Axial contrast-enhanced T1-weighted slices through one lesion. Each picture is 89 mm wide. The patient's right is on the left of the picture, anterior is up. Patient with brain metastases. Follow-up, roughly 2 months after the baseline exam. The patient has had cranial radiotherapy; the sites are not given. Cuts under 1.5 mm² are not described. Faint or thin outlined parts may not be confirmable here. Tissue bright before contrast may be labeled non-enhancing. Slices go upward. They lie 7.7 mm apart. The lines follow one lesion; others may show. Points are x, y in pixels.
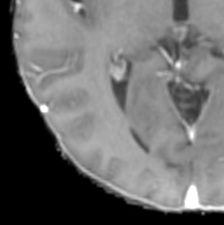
Slice 1: the lesion has no outline here.
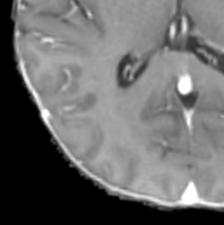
Slice 2: 33 mm from end to end in two parts, parts at (68, 153) and (112, 188).
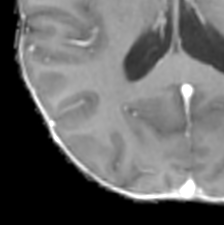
Slice 3: 71 mm from end to end in two parts, parts at (50, 123) and (120, 190).
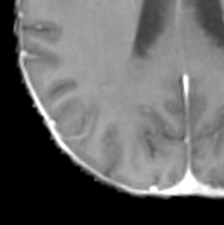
Slice 4: 70 mm long and up to 3 mm thick, (50, 124).
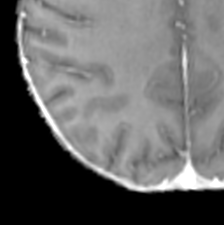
Slice 5: 72 mm long and up to 3 mm thick, (122, 181).
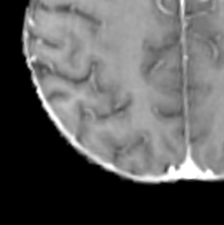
Slice 6: 67 mm long and up to 4 mm thick, (149, 177).
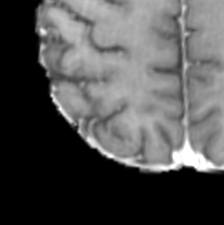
Slice 7: 48 mm from end to end in two parts, parts at (60, 109) and (129, 162).
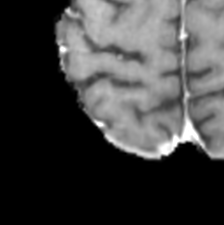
Slice 8: 27 mm long and up to 5 mm thick, (165, 148).
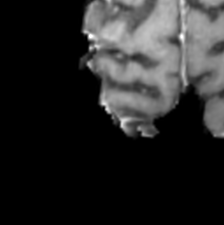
Slice 9: the lesion has no outline here.
Findings: There is a thin, surface-based enhancing metastasis over the right parieto-occipital region. It extends over 72 mm in the axial plane and 56 mm in height; volume 6.2 mL.